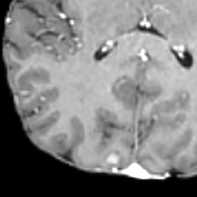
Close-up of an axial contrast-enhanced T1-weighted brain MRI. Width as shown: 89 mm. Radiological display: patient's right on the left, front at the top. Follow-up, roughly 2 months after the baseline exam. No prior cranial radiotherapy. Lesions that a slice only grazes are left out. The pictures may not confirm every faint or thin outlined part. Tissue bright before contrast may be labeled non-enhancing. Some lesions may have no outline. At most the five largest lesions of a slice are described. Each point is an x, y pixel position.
{"lesion 1": "metastatic lesion in the right parieto-occipital region, 7 × 6 mm, with a part labeled non-enhancing; (113, 158)"}